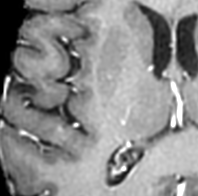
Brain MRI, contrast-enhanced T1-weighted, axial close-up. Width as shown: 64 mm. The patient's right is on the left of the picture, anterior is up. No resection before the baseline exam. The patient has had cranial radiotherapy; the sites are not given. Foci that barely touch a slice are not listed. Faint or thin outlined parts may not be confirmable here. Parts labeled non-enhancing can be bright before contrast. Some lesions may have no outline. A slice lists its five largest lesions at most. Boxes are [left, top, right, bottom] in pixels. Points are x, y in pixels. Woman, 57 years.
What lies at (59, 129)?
An enhancing nodule in the right temporoparietal region measures 2 mm.
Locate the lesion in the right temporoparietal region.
Box [56, 125, 63, 132].